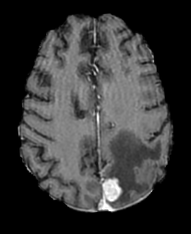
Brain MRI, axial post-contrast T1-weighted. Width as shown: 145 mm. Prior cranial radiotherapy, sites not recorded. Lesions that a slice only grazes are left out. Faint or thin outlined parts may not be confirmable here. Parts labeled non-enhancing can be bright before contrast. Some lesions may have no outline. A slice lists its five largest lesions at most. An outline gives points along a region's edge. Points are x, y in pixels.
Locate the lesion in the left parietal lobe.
Outline 109,178 119,179 119,184 122,187 122,195 114,202 109,202 103,195 103,182.
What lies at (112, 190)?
An enhancing lesion, 19 × 16 mm, lies in the left parietal lobe.
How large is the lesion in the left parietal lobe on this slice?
About 19 × 16 mm.